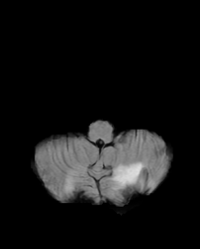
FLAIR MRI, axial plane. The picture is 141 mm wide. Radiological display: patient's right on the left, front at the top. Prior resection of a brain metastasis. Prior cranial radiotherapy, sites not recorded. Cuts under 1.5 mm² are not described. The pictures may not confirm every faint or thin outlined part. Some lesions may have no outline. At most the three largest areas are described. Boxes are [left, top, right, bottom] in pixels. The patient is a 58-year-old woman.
Bright signal of 34 × 19 mm borders the surgical cavity in the left cerebellar hemisphere. Extent of the bright signal: box [107, 162, 144, 199]. Bright signal of 7 × 3 mm borders the surgical cavity in the right posterior fossa. Extent of the bright signal: box [87, 188, 97, 194]. A further patch of bright signal, 5 × 4 mm, borders the same cavity. Extent of the bright signal: box [67, 184, 73, 191].